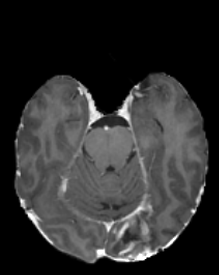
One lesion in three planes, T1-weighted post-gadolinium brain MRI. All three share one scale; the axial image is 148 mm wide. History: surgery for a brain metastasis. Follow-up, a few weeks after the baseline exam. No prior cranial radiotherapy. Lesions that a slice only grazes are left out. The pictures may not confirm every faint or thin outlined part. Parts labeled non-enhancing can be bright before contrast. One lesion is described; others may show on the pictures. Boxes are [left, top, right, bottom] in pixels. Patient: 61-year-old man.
Axial: 17 mm long and up to 6 mm thick, box [127, 244, 150, 260].
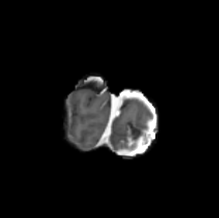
Coronal: 16 × 11 mm, box [127, 132, 146, 150].
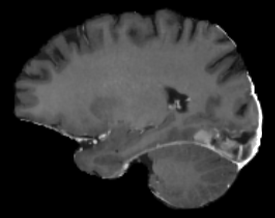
Sagittal: 11 × 7 mm, faint, box [243, 139, 259, 150].
{"lesion": "enhancement along the surgical cavity on the left", "size": "20 mm in the axial plane and 15 mm in height, 0.57 mL"}